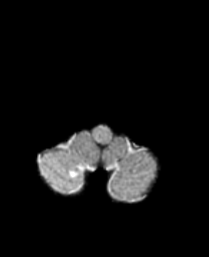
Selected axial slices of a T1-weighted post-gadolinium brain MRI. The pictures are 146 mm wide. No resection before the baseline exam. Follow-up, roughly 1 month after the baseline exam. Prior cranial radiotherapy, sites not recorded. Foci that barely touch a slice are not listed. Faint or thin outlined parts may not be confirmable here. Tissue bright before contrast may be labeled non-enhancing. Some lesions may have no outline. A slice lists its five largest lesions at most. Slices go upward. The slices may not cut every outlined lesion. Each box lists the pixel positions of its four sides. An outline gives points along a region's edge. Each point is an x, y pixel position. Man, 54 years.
Slice 1: Plaque-like enhancing deposit over the right cerebellar hemisphere, 31 mm from end to end in two parts, parts at (66, 145) and (72, 173); thin, surface-based enhancing metastasis over the left cerebellar hemisphere, 46 mm from end to end in five parts, largest parts at (114, 167) and (132, 150) and (139, 199).
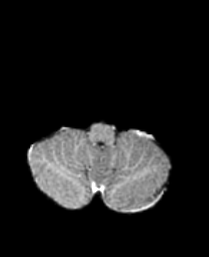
Slice 2: Plaque-like enhancing deposit over the right cerebellar hemisphere, 3 mm, (62, 127); thin, surface-based enhancing metastasis over the left cerebellar hemisphere, 58 mm from end to end in two parts, parts at (155, 200) and (141, 133).
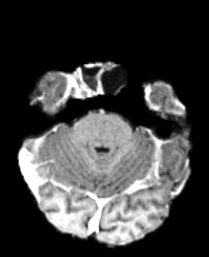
Slice 3: Enhancing metastasis near the tentorium on the right, 3 mm, (42, 137); enhancing lesion near the tentorium on the left, 43 × 17 mm, (152, 173).
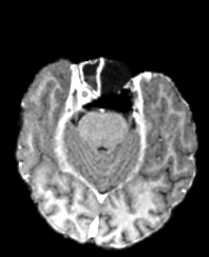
Slice 4: Enhancing lesion near the tentorium on the right, 49 × 18 mm, (57, 145); enhancing metastasis near the tentorium on the left, 39 × 9 mm, (130, 178).
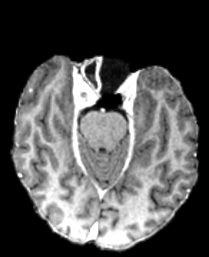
Slice 5: Enhancing metastasis in the right temporal lobe, 4 mm, (30, 88); enhancing lesion near the tentorium on the right, 40 × 8 mm, (75, 146); enhancing mass near the tentorium on the left, 37 × 8 mm, (130, 123).
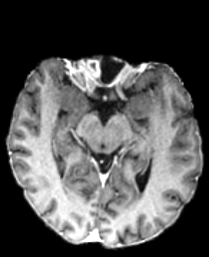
Slice 6: Enhancing lesion in the paramedian parieto-occipital region, 4 mm, (96, 192).
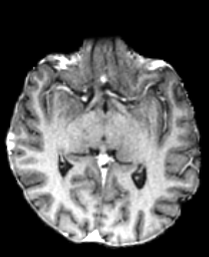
Slice 7: Metastasis in the right temporal lobe, 14 × 7 mm, (10, 144); enhancing lesion in the paramedian frontal region, 8 × 7 mm, (102, 78).
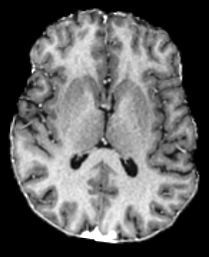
Slice 8: Enhancing metastasis in the left parieto-occipital region, 7 × 6 mm, (112, 234).
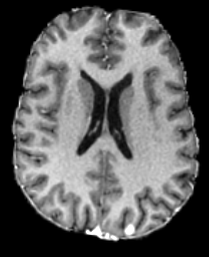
Slice 9: Enhancing lesion in the left parieto-occipital region, 9 × 8 mm, (129, 229).
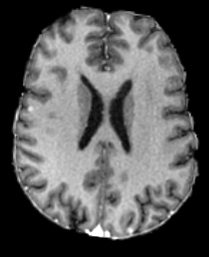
Slice 10: Enhancing lesion in the right frontal lobe, 6 × 5 mm, (30, 108); enhancing metastasis in the left parieto-occipital region, 6 × 6 mm, (130, 229).
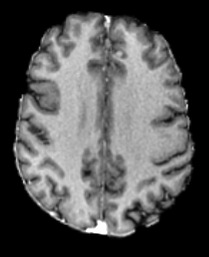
Slice 11: Enhancing lesion in the left frontal lobe, 6 × 4 mm, (118, 52).
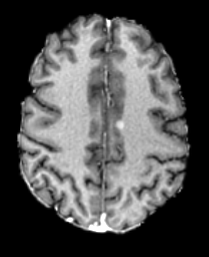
Slice 12: Enhancing lesion in the left cerebral hemisphere, 8 × 7 mm, (119, 124).
- Outlined metastases on these slices: 13.
- The largest by volume, 43 × 17 mm, is near the tentorium on the left.